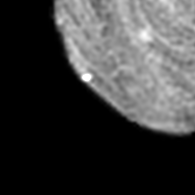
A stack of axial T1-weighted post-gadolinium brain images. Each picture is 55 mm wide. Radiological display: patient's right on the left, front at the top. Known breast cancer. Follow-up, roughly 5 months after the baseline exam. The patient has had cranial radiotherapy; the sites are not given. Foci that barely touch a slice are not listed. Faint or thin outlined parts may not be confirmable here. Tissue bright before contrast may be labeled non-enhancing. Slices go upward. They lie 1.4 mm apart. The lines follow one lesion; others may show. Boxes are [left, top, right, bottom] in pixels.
Slice 1: the lesion has no outline here.
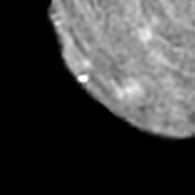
Slice 2: 10 × 8 mm, box [114, 77, 147, 104].
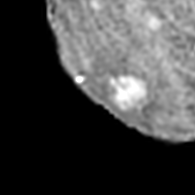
Slice 3: 11 × 11 mm, box [109, 74, 147, 112].
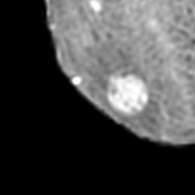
Slice 4: 12 × 12 mm, box [109, 74, 149, 114].
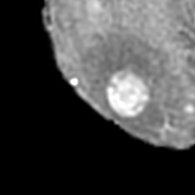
Slice 5: 14 × 12 mm, box [107, 69, 149, 117].
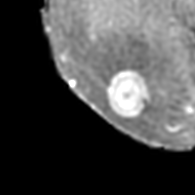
Slice 6: 14 × 12 mm, box [107, 69, 149, 117].
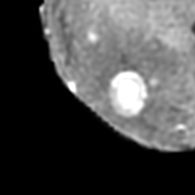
Slice 7: 15 × 14 mm in two parts, parts at box [109, 69, 147, 117] and box [150, 78, 159, 86].
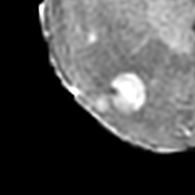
Slice 8: 16 × 12 mm in two parts, parts at box [97, 99, 107, 112] and box [110, 74, 147, 112].
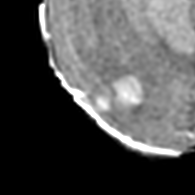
Slice 9: 14 × 9 mm in two parts, parts at box [97, 99, 107, 109] and box [114, 74, 142, 108].
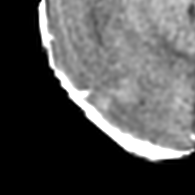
Slice 10: 3 mm, box [120, 89, 129, 97].
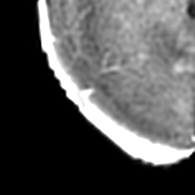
Slice 11: the lesion has no outline here.
Findings: There is a metastasis in the right cerebellar hemisphere. Overall size: 16 × 12 mm axially, 13 mm craniocaudally; volume 1.1 mL.